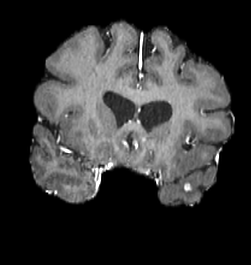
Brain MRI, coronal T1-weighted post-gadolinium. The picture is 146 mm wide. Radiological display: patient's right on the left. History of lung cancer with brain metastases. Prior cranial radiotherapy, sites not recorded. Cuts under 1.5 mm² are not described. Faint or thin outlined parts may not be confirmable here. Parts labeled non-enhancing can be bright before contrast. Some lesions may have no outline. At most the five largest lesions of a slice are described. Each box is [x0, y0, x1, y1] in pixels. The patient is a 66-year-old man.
An enhancing metastasis, 6 × 5 mm, lies in the left temporal lobe. Location in the picture: box [184, 182, 192, 193].